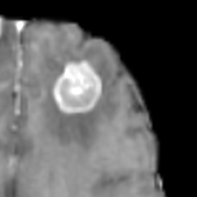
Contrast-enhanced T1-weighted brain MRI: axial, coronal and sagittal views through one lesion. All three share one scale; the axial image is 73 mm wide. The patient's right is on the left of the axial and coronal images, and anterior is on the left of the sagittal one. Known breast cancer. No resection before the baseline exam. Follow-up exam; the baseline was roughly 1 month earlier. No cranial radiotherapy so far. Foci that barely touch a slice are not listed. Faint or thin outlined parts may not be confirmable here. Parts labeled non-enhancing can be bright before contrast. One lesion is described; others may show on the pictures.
Axial: 21 × 18 mm.
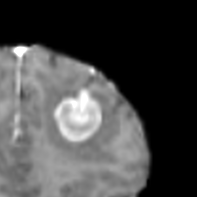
Coronal: 20 × 19 mm.
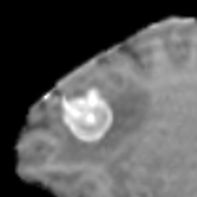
Sagittal: 21 × 20 mm.
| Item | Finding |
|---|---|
| Lesion | metastasis in the left frontal lobe |
| Size | 21 × 18 mm axial, 20 mm high, 3.1 mL |